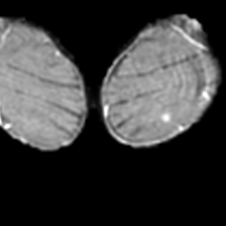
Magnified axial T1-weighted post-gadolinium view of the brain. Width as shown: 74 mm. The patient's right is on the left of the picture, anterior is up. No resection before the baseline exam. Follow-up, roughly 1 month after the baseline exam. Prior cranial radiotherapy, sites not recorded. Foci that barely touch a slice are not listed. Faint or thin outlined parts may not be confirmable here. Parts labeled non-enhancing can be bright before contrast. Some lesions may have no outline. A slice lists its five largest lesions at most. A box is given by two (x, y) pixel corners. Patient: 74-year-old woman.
Findings: There is an enhancing nodule in the left cerebellar hemisphere, measuring 4 mm. Position: box (160, 113)-(171, 124).
Impression: Enhancing lesion in the left cerebellar hemisphere.